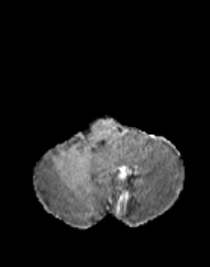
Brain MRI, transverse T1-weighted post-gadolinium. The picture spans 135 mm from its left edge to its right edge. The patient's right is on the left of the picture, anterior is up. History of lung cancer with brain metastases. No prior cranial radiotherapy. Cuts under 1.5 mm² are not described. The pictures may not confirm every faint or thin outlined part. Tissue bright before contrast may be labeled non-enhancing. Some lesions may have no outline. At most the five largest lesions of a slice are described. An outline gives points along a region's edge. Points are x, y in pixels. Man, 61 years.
{"cavity": "in the left cerebellar hemisphere, 36 × 15 mm; outline 127,161 136,166 134,177 130,184 127,202 127,211 131,216 126,216 120,212 117,208 118,204 115,201 116,185 118,184 116,181 116,169"}